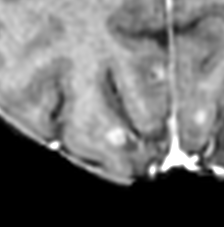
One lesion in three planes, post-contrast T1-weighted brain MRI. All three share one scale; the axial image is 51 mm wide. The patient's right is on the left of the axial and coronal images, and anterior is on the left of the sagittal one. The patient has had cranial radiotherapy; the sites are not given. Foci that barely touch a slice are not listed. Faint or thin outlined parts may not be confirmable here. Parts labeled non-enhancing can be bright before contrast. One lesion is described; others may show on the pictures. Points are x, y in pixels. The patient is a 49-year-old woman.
Axial: 5 × 5 mm, (116, 135).
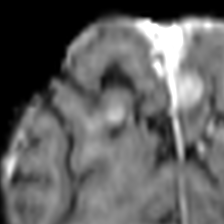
Coronal: 5 × 5 mm, (114, 114).
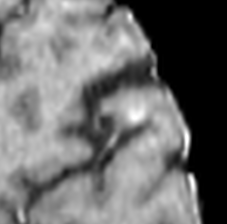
Sagittal: 5 × 5 mm, (134, 115).
- There is a metastasis in the right parieto-occipital region.
- It measures 5 × 5 mm in the axial plane and 5 mm in total height, with a volume of 0.04 mL.